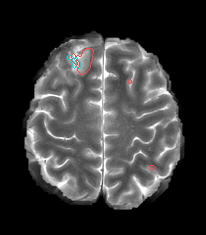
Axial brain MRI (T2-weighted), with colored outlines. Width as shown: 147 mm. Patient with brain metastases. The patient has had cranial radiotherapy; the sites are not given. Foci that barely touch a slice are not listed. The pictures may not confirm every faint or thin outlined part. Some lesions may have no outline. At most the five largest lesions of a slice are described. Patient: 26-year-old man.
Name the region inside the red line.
Edema, covering 1.5 cm² of this slice.
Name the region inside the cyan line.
In the right frontal lobe there is outlined tumor tissue, 12 × 6 mm in three parts.